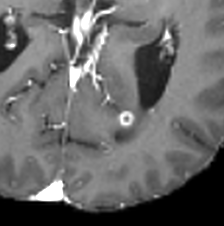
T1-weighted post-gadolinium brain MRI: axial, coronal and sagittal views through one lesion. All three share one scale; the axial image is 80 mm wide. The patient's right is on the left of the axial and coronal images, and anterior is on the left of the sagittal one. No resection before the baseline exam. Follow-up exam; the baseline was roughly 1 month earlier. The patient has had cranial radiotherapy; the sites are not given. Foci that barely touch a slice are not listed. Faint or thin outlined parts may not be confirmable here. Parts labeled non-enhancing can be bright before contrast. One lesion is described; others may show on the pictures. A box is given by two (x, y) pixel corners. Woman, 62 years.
Axial: 7 × 7 mm, box (117, 111)-(135, 129).
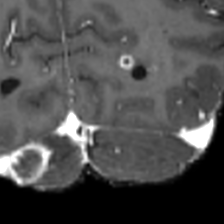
Coronal: 7 × 7 mm, box (117, 52)-(135, 72).
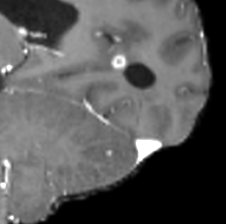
Sagittal: 7 × 7 mm, box (111, 53)-(129, 72).
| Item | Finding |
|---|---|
| Lesion | metastasis in the left occipital lobe |
| Size | 7 × 7 mm axial, 7 mm high, 0.12 mL |